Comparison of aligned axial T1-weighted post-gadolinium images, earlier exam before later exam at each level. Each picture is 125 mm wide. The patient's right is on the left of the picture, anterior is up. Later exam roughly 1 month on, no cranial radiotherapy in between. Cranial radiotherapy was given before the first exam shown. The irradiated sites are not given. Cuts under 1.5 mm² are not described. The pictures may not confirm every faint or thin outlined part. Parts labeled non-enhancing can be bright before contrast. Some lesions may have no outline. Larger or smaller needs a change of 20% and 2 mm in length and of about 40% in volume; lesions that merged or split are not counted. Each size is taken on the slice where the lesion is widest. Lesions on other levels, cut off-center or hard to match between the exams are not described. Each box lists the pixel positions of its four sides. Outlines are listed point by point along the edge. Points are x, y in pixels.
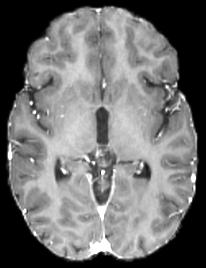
Level 1, earlier: lesion in the right frontal lobe, 5 mm, box left=35, top=74, right=40, bottom=81.
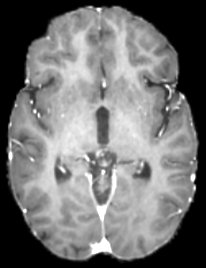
Level 1, later: the lesion in the right frontal lobe is no longer outlined (previously 5 mm).
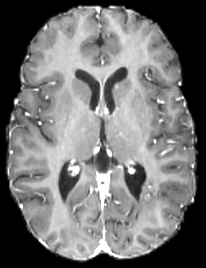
Level 2, earlier: lesion in the left cerebral hemisphere, 3 mm, box left=115, top=85, right=118, bottom=89; lesion in the left cerebral hemisphere, 3 mm, box left=147, top=186, right=151, bottom=190.
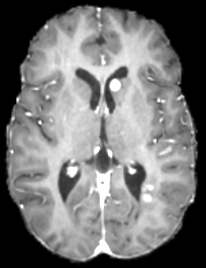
Level 2, later: the lesion in the left cerebral hemisphere has grown from 3 to 10 mm, outline (114, 77) (118, 77) (120, 82) (122, 83) (120, 86) (119, 92) (110, 90) (110, 82); the lesion in the left cerebral hemisphere increased from 3 to 8 mm (volume 0.01 to 0.10 mL), outline (145, 184) (150, 184) (153, 187) (153, 190) (151, 190) (150, 191) (143, 191) (143, 188) (145, 186).
Among the lesions described: two larger and one no longer outlined.